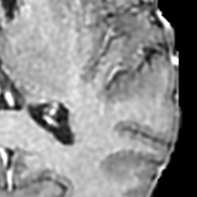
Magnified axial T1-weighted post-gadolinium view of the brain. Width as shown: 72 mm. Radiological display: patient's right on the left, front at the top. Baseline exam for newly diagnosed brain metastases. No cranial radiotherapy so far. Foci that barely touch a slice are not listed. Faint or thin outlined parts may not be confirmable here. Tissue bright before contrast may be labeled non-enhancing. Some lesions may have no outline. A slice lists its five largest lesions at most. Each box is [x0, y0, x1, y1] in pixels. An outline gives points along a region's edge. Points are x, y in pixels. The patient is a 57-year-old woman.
There is a thin, surface-based enhancing metastasis over the left cerebral hemisphere, measuring 39 mm from end to end in three parts in the part shown. In the picture: parts at outline 150,189 152,189 152,194 150,196 146,196 148,191 and outline 164,164 166,166 162,172 161,177 156,181 156,186 152,188 152,181 156,179 158,172 157,166 and outline 170,153 169,161 165,163 165,157. There is a lesion in the left temporoparietal region, measuring 2 mm. It barely stands out from the surrounding brain here. Position: box [173, 133, 176, 139]. At the surface of the left temporal lobe there is a poorly enhancing lesion, 2 mm. Position: box [175, 104, 179, 110].